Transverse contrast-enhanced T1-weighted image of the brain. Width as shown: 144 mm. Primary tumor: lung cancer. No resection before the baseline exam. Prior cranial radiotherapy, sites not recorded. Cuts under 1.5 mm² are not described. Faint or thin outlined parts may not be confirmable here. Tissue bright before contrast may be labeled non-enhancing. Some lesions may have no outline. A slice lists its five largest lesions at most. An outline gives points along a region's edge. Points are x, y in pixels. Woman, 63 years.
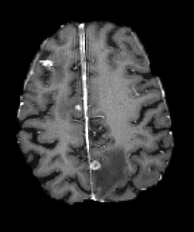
{"lesions on this slice": 3, "lesion 1": "enhancing metastasis in the right frontal lobe, 10 × 7 mm; outline 41,60 52,60 54,62 54,66 52,66 48,69 47,67 41,65", "lesion 2": "enhancing lesion in the paramedian frontal region, 6 × 5 mm; outline 76,105 81,105 82,110 81,111 76,110", "lesion 3": "enhancing lesion in the left parietal lobe, 9 × 8 mm, non-enhancing center; outline 93,159 102,163 99,171 89,168"}